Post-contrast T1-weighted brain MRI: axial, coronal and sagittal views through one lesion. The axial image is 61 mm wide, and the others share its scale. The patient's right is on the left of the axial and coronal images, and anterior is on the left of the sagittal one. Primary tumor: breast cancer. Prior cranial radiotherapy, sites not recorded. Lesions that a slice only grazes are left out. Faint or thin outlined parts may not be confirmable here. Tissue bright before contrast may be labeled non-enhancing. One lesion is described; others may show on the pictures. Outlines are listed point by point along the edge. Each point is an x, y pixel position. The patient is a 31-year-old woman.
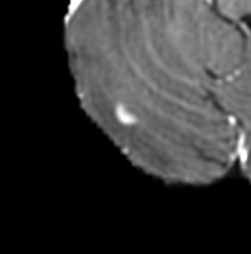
Axial: 7 × 4 mm, outline 118,102 138,118 133,126 122,126 117,122 114,107.
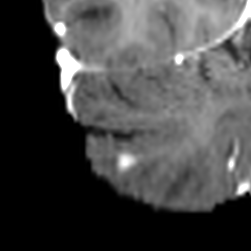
Coronal: 6 × 5 mm, outline 119,154 132,154 138,162 127,172 119,172 117,170.
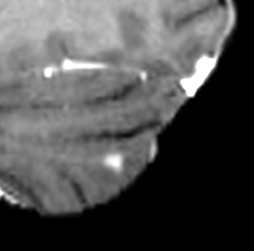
Sagittal: 6 × 5 mm, outline 105,153 124,154 124,171 110,173 101,162.
The images show an enhancing metastasis in the right cerebellar hemisphere. It measures 7 × 4 mm in the axial plane and 4 mm in total height, with a volume of 0.06 mL.